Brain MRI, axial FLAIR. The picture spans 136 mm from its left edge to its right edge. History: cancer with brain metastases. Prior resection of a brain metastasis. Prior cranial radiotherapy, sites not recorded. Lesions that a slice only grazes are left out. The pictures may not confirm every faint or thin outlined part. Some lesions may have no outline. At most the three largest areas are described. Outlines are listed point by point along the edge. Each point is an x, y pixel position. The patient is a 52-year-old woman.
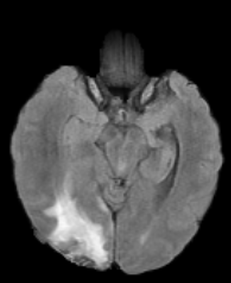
- Bright signal of 54 × 32 mm, edema or treatment change, lies around the site of surgery over the right cerebral hemisphere. Extent of the bright signal: outline 64,182 71,186 71,196 77,209 103,227 105,249 108,253 108,261 103,266 96,266 86,255 77,255 77,247 81,244 78,241 56,246 49,239 57,221 49,217 45,210 54,204 57,195 63,190.